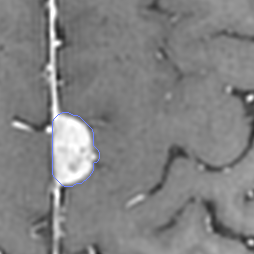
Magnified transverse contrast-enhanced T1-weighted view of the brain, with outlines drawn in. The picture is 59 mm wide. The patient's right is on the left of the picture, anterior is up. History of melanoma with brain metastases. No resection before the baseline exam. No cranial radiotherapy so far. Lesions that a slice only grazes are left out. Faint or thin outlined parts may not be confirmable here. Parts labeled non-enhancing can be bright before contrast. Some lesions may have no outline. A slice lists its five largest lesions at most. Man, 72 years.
Blue: tumor.
There is a metastasis in the left frontoparietal region, measuring 17 × 11 mm.